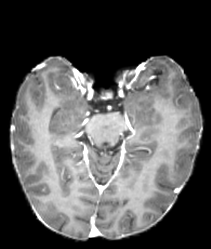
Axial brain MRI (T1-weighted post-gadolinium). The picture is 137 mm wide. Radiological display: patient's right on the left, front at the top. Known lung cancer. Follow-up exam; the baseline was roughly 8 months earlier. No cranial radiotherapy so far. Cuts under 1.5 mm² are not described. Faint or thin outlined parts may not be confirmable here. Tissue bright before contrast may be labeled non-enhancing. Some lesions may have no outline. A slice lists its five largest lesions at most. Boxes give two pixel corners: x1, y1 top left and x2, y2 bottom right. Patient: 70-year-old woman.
A sheet-like enhancing lesion near the midline measures 10 × 9 mm. In the picture: box x1=100 y1=89 x2=114 y2=100.